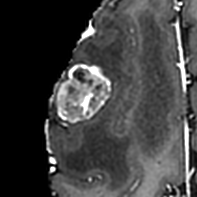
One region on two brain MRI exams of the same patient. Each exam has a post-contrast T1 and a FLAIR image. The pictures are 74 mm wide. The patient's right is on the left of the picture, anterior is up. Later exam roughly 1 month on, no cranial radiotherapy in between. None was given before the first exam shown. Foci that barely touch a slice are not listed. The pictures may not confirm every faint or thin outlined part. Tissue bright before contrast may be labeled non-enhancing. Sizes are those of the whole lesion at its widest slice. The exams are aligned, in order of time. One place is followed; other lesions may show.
First exam: 25 × 19 mm, 4.2 mL.
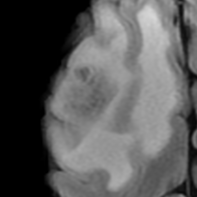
First exam, FLAIR: edema 72 × 47 mm at this level, 84 mL in all.
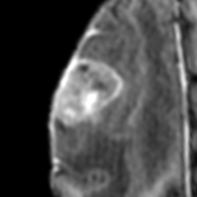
Second exam: 51 × 19 mm, 8.4 mL.
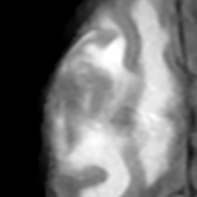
Second exam, FLAIR: edema 80 × 47 mm at this level, 105 mL in all.
- The images follow a lesion in the right frontal lobe.
- On the second exam, it is larger: 51 mm, previously 25 mm.